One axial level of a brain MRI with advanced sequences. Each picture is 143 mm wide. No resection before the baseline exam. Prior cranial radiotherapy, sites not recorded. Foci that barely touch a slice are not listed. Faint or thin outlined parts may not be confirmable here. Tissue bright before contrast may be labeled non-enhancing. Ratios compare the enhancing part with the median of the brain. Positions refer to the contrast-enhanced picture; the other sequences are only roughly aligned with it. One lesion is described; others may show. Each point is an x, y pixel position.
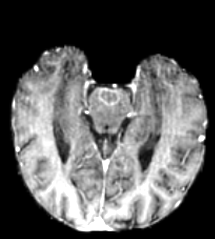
T1-weighted post-gadolinium image.
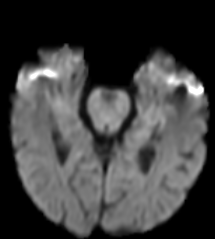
Diffusion-weighted image.
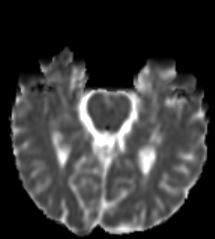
ADC map.
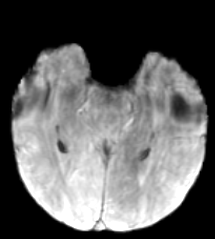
Susceptibility-weighted image.
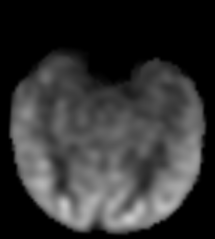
ASL perfusion image.
- In the brainstem there is a ring-enhancing metastasis, 16 × 13 mm. It is ring-enhancing. Position: (110, 97).
- The ADC of the enhancing part is about 1.3 times that of brain.
- The ASL signal of the enhancing part is about 0.6 times that of brain.